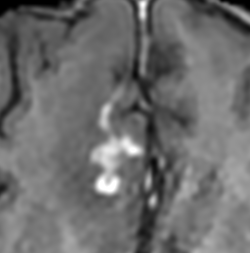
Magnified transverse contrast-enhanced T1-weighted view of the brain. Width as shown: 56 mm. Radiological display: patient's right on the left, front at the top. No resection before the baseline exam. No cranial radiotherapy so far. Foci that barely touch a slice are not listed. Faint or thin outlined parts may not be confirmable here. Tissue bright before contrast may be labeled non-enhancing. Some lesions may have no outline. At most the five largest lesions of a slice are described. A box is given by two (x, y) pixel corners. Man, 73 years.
Findings: There is an enhancing lesion in the right cerebral hemisphere, measuring 20 × 11 mm in two parts. In the picture: parts at box (92, 133)-(142, 195) and box (98, 105)-(111, 130).
Impression: Enhancing mass in the right cerebral hemisphere.